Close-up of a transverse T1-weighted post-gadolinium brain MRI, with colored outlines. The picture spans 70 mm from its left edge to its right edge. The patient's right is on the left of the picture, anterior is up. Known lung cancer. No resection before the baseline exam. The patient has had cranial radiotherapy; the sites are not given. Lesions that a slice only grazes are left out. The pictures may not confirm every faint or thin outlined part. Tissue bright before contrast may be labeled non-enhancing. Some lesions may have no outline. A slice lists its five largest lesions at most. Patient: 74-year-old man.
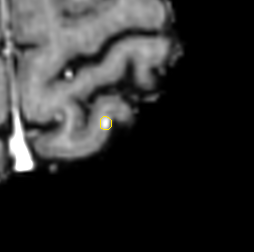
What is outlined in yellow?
An enhancing lesion, 4 mm, lies in the left parietal lobe.